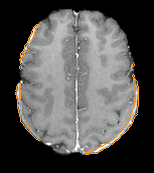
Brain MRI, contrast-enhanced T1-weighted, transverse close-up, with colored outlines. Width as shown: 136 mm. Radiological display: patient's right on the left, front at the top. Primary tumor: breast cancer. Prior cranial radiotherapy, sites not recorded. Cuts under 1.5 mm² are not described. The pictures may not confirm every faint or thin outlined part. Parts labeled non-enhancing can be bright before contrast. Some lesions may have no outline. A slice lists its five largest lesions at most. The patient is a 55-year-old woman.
Orange: tumor.
Findings: There is a thin, surface-based enhancing metastasis over the right cerebral hemisphere, measuring 102 mm from end to end in four parts. A sheet-like enhancing lesion over the left cerebral hemisphere measures 90 mm from end to end in three parts.